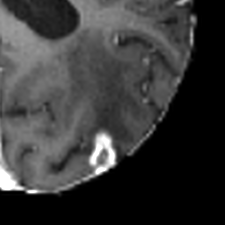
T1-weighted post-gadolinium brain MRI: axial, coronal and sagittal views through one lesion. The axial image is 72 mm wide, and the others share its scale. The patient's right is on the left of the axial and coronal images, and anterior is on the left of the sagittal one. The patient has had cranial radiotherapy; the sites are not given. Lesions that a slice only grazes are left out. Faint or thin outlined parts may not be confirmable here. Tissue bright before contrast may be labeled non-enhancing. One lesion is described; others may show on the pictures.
Axial: 14 × 9 mm.
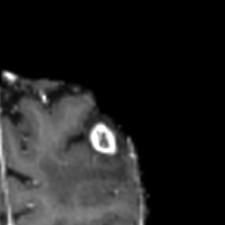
Coronal: 12 × 9 mm.
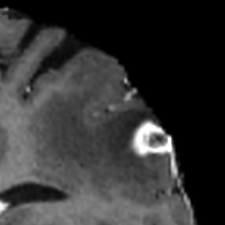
Sagittal: 14 × 13 mm.
There is a metastatic lesion in the left parieto-occipital region. It measures 14 × 9 mm in the axial plane and 13 mm in total height, with a volume of 0.67 mL. About 10% of the lesion does not enhance.